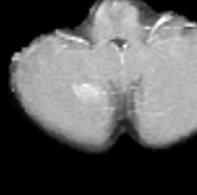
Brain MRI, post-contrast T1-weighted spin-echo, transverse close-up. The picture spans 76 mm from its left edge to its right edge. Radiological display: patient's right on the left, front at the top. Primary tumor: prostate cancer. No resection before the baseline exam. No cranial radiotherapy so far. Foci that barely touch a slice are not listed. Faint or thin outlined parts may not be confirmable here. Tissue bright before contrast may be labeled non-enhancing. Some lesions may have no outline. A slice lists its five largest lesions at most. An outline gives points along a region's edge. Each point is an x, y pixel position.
- There is a poorly enhancing lesion in the right cerebellar hemisphere, measuring 14 × 9 mm. Location in the picture: outline 76,81 98,82 98,85 104,89 104,100 93,105 84,100 77,100 70,90 71,84.